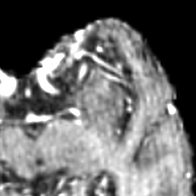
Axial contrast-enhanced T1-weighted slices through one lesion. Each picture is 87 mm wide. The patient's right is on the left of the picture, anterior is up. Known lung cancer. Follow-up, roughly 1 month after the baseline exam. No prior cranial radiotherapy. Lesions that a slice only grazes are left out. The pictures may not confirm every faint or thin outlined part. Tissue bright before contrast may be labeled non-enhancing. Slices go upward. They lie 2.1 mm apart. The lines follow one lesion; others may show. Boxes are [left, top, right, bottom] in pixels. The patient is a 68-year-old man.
Slice 1: the lesion has no outline here.
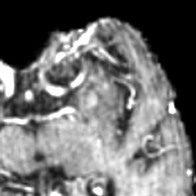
Slice 2: 8 × 5 mm, box [88, 93, 98, 109].
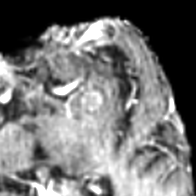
Slice 3: 10 × 10 mm, box [82, 90, 104, 113].
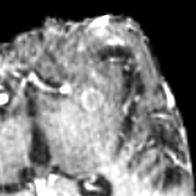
Slice 4: 11 × 11 mm, with a non-enhancing core, box [82, 88, 104, 110].
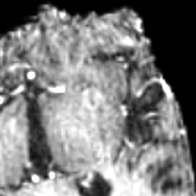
Slice 5: 11 × 10 mm, with a non-enhancing core, box [82, 88, 104, 110].
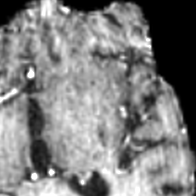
Slice 6: 4 mm, box [86, 95, 91, 104].
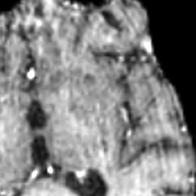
Slice 7: the lesion has no outline here.
The images show an enhancing nodule in the left deep gray matter. Overall size: 11 × 11 mm axially, 10 mm craniocaudally; volume 0.52 mL. The non-enhancing core makes up 17% of its volume.